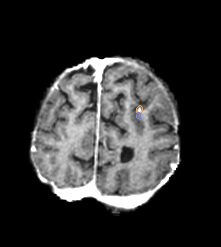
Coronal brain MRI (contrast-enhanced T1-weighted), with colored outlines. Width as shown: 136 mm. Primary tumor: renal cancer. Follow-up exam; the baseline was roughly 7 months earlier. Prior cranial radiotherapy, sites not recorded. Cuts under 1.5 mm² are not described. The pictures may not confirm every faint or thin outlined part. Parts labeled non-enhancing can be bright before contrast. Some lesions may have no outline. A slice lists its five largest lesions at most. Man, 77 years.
Orange: tumor; blue: non-enhancing core.
Findings: There is an enhancing lesion in the left parieto-occipital region, measuring 8 × 3 mm. It enhances as a rim around a non-enhancing center.